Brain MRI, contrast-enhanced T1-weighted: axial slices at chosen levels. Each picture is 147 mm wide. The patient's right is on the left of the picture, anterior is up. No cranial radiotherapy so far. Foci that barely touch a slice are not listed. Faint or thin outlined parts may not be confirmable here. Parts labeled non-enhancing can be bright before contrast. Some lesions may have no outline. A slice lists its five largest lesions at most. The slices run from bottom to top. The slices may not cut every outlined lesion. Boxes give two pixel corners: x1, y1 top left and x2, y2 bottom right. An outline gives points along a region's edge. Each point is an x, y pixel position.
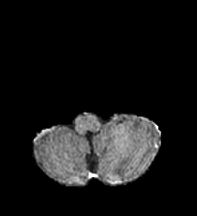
Slice 1: No lesion marked on this slice.
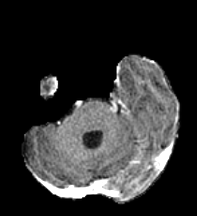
Slice 2: Enhancing metastasis in the left posterior fossa, 10 × 6 mm, outline 112,100 114,100 115,104 118,106 118,112 112,112 110,110 110,107 112,106 111,101.
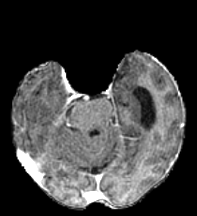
Slice 3: No metastasis is outlined at this level.
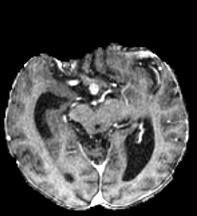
Slice 4: Enhancing metastasis near the midline, 10 × 8 mm, outline 91,83 96,83 99,86 99,91 96,96 93,96 90,93 90,91 88,90 88,87 90,86.
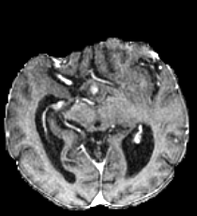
Slice 5: Metastasis near the midline, 10 × 6 mm, outline 95,83 98,87 98,92 94,96 91,94 90,87; metastasis at the surface of the paramedian frontal region, 2 mm, box x1=100 y1=42 x2=103 y2=44.
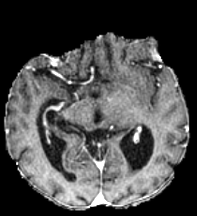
Slice 6: Metastasis at the surface of the paramedian frontal region, 4 mm, box x1=97 y1=35 x2=102 y2=39.
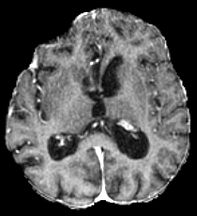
Slice 7: No metastasis is outlined at this level.
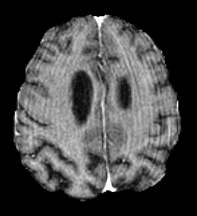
Slice 8: No metastasis recorded here.
- Number of metastases: four; total tumor volume 0.46 mL.
- The largest by volume lies near the midline and measures 10 × 8 mm.